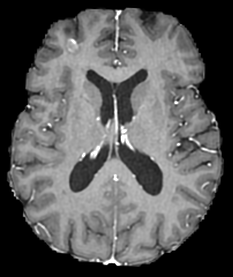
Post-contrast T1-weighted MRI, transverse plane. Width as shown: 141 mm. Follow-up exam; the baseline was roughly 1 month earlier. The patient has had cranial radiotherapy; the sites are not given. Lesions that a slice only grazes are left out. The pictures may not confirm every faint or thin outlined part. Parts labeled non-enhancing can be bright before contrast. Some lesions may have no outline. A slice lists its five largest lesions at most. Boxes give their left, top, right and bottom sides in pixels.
A poorly enhancing lesion, 9 × 8 mm, lies in the right frontal lobe. Location in the picture: box left=67, top=38, right=79, bottom=52.